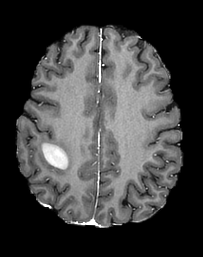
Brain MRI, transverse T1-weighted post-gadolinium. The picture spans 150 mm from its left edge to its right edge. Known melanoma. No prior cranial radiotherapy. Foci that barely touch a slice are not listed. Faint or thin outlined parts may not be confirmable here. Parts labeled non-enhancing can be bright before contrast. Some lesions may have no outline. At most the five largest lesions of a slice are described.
{"lesion 1": "metastatic lesion in the right frontoparietal region, 27 × 16 mm, with a part labeled non-enhancing"}